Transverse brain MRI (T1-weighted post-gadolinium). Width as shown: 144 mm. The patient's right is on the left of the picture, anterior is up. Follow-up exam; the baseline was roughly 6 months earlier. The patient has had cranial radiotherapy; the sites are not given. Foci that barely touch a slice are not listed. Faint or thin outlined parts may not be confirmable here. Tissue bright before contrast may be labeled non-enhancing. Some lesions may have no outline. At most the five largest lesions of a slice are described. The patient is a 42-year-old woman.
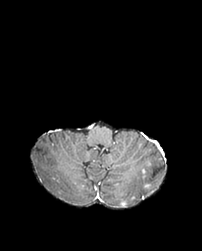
Findings: Nine lesions are outlined on this slice. In the right cerebellar hemisphere there is an enhancing nodule, 2 mm. There is an enhancing nodule in the left cerebellar hemisphere, measuring 5 × 4 mm. In the left cerebellar hemisphere there is a metastasis, 3 mm. In the left cerebellar hemisphere there is a metastatic lesion, 6 × 2 mm in two parts. An enhancing nodule, 6 × 4 mm, lies in the left cerebellar hemisphere.
Impression: Multiple brain metastases.